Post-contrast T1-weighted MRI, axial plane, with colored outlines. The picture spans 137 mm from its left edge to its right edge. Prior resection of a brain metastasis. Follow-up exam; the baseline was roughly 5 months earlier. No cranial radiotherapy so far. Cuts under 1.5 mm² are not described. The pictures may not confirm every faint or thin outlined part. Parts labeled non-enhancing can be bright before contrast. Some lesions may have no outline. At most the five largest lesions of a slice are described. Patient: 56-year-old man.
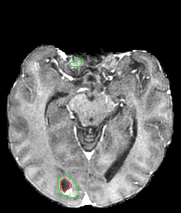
Green: tumor; red: non-enhancing core.
Two metastases lie at this level. A largely non-enhancing lesion, 19 × 13 mm, lies near the tentorium on the right. It enhances as a rim around a non-enhancing center. A metastasis, 8 × 6 mm, lies in the right cerebral hemisphere.